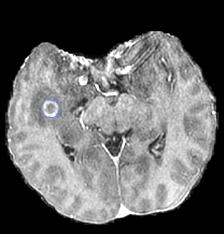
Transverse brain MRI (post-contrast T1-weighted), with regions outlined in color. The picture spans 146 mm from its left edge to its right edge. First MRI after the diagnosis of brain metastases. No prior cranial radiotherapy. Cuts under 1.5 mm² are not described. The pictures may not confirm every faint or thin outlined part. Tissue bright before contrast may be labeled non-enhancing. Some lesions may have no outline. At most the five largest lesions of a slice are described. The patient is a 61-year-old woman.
Blue: tumor.
- In the right temporal lobe there is a metastatic lesion, 12 × 12 mm.